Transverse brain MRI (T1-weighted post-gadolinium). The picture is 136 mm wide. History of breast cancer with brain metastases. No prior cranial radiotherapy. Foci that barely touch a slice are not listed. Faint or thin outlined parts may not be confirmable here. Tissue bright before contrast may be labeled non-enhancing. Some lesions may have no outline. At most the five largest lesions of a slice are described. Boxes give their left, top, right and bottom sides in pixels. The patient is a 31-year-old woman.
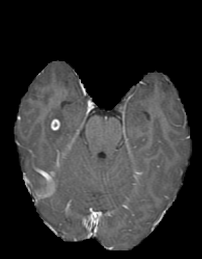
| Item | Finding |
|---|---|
| Lesion 1 | enhancing lesion in the right temporal lobe, 9 × 7 mm, small non-enhancing parts; box left=50, top=118, right=61, bottom=131 |